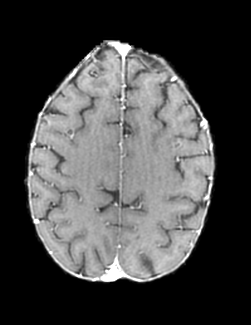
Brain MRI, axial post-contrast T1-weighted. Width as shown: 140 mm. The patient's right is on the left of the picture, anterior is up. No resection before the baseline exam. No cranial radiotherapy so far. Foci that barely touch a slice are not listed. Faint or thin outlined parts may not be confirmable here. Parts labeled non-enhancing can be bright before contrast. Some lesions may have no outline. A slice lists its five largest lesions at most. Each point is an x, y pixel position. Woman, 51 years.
- In the right parietal lobe there is a lesion, 3 mm. Location in the picture: (34, 183).
- There is an enhancing lesion in the right frontal lobe, measuring 5 × 4 mm. It is ring-enhancing. Position: (46, 121).
- A lesion in the right frontal lobe measures 5 × 4 mm. A rim of enhancement surrounds a non-enhancing core. Location in the picture: (70, 132).
- A metastasis, 5 mm, lies in the right frontal lobe. It has a part labeled non-enhancing. In the picture: (92, 72).
- A lesion, 8 × 5 mm, lies in the left frontal lobe. Location in the picture: (177, 144).